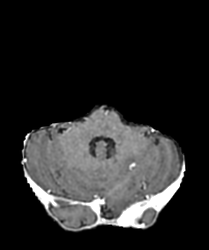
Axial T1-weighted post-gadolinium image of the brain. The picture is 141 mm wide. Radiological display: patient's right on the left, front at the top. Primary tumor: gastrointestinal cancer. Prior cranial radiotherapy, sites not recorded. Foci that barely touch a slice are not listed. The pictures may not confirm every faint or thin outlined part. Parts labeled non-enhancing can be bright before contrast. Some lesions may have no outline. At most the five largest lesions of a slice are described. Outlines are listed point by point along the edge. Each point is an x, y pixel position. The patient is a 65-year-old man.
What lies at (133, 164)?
Enhancement along the surgical cavity in the left posterior fossa measures 7 × 5 mm.
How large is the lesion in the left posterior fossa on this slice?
About 7 × 5 mm.